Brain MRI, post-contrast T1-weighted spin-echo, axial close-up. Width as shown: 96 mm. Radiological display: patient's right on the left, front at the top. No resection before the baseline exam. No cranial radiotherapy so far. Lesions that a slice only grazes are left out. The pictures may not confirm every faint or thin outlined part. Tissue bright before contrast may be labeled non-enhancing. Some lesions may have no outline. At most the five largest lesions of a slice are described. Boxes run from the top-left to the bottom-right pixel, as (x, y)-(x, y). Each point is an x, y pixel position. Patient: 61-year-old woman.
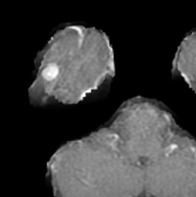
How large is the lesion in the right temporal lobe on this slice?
About 10 × 8 mm.
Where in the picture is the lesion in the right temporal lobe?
Box (42, 64)-(60, 81).